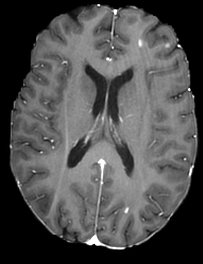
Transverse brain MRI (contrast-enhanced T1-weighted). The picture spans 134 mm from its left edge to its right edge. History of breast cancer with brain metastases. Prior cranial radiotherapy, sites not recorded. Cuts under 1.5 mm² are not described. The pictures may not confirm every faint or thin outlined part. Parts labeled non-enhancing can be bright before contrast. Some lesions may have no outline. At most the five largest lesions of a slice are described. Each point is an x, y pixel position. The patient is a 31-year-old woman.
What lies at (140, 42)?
In the left frontal lobe there is an enhancing metastasis, 6 × 5 mm.